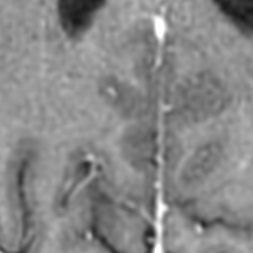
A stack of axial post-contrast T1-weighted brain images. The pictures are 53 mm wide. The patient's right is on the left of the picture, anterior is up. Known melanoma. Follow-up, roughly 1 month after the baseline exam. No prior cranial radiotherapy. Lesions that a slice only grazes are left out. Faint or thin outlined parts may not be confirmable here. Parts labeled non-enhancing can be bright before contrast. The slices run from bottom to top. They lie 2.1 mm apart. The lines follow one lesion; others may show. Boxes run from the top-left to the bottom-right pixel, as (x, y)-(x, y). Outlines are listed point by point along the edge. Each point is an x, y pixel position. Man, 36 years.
Slice 1: the lesion has no outline here.
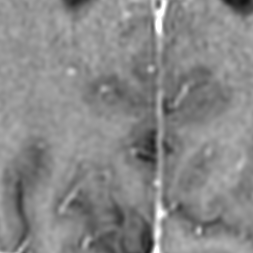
Slice 2: 3 mm, with a part labeled non-enhancing, box (65, 65)-(79, 79).
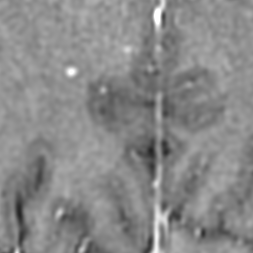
Slice 3: 4 mm, with a part labeled non-enhancing, box (65, 62)-(79, 79).
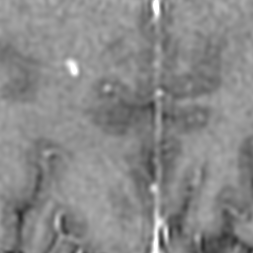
Slice 4: 5 × 3 mm, outline (69, 55) (80, 65) (75, 80) (66, 75) (62, 64).
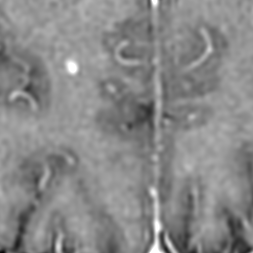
Slice 5: 5 mm, box (65, 55)-(79, 78).
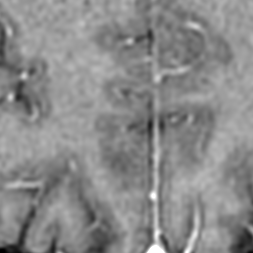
Slice 6: 3 mm, faint, box (68, 62)-(75, 75).
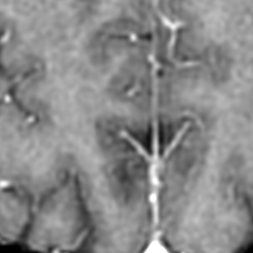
Slice 7: the lesion has no outline here.
There is a lesion in the right parietal lobe. Overall size: 5 × 3 mm axially, 12 mm craniocaudally; volume 0.09 mL. The part labeled non-enhancing makes up 77% of its volume.